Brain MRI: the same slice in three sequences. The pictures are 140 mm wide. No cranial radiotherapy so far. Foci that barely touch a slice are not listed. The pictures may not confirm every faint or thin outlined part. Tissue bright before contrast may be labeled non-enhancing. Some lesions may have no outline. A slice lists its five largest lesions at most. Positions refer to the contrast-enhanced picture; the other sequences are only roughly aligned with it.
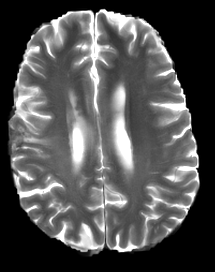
T2-weighted image.
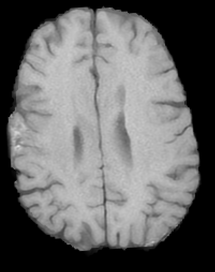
Unenhanced T1-weighted image.
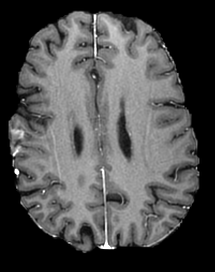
Contrast-enhanced T1-weighted image.
There is a surgical cavity in the right frontoparietal region, 10 × 7 mm on this slice. There is enhancing tissue at the cavity margin over the right parietal region, measuring 5 mm. There is enhancement along the surgical cavity in the right frontoparietal region, measuring 6 × 5 mm. T2/FLAIR-bright signal of 8 × 5 mm, in keeping with edema, is outlined beside it.